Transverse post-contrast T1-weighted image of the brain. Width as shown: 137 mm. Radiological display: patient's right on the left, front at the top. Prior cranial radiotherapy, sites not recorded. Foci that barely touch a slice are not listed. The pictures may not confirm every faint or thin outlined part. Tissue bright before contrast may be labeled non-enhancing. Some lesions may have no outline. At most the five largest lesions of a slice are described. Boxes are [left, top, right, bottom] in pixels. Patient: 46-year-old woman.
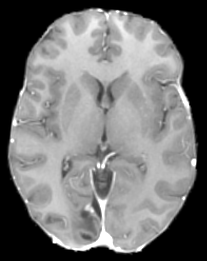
{"cavity": "in the paramedian parieto-occipital region, 14 × 6 mm; box [92, 197, 102, 217]", "lesion 1": "enhancing tissue at the cavity margin in the right occipital lobe, 8 × 5 mm; box [85, 204, 94, 214]"}